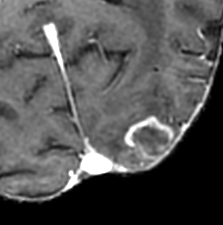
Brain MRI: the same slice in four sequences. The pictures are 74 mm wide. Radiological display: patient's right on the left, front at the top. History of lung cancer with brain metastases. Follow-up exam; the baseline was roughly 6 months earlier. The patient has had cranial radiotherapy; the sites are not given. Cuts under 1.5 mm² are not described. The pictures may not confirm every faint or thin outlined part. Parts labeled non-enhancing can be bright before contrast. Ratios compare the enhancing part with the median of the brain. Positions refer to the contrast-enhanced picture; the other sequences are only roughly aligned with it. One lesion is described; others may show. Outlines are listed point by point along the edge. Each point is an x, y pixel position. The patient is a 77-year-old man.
Post-contrast T1-weighted image.
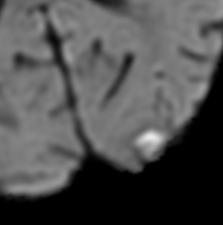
Diffusion-weighted image.
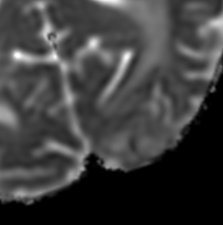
ADC map.
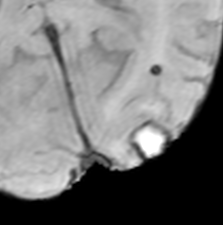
Susceptibility-weighted image.
Findings: A ring-enhancing metastasis, 18 × 16 mm, lies in the left occipital lobe. It enhances as a rim around a non-enhancing center. Location in the picture: outline (146, 116) (158, 116) (175, 129) (171, 149) (156, 162) (139, 160) (123, 141) (127, 128). The ADC of the enhancing part is about 0.9 times that of brain.